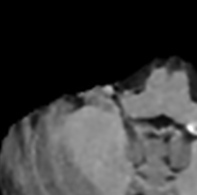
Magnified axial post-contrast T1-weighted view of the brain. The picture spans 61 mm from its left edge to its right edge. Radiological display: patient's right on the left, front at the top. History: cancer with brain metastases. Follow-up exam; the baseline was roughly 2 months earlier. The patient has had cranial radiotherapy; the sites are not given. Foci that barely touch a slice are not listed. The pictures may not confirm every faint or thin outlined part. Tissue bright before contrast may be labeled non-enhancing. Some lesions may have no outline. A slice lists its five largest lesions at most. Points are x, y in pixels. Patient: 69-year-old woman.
At the surface of the right cerebellar hemisphere there is an enhancing nodule, 3 mm. In the picture: (107, 88). An enhancing lesion, 5 mm in the part shown, lies in the left posterior fossa. Location in the picture: (190, 127).